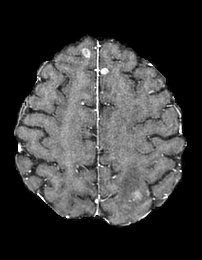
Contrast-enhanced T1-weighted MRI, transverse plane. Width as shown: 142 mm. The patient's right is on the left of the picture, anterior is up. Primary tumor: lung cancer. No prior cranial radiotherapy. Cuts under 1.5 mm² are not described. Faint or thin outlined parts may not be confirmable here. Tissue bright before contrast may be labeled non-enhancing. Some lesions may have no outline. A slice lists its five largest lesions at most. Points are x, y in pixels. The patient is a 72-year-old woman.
- Three lesions are outlined on this slice.
- In the right frontal lobe there is an enhancing metastasis, 9 × 7 mm. Position: (86, 53).
- An enhancing metastasis, 7 × 6 mm, lies in the left frontal lobe. Location in the picture: (104, 71).
- A metastatic lesion, 8 × 8 mm, lies in the left parietal lobe. Position: (136, 195).